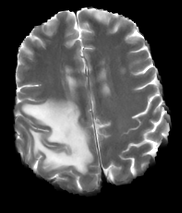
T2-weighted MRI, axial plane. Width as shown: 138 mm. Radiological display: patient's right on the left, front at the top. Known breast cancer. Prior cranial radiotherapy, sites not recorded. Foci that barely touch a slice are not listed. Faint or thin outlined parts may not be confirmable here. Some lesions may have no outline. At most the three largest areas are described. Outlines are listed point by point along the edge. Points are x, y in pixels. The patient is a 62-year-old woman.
Edema of 72 × 52 mm is seen at this level, with no outlined lesion in it. Extent of the bright signal: outline 48,99 70,99 80,108 80,123 90,134 94,157 85,176 71,168 46,173 43,169 44,157 32,154 33,141 29,129 45,133 49,133 50,130 27,117 21,108 25,103 42,103.